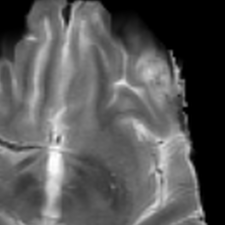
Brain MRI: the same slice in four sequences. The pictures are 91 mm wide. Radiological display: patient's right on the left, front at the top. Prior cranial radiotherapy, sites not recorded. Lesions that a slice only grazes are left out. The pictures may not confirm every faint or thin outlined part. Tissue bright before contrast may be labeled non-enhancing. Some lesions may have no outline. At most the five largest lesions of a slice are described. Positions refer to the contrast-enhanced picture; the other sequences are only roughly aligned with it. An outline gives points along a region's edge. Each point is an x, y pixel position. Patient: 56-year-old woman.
T2-weighted image.
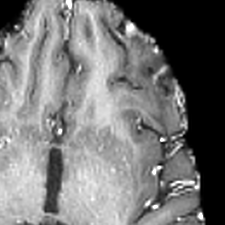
T1-weighted post-gadolinium image.
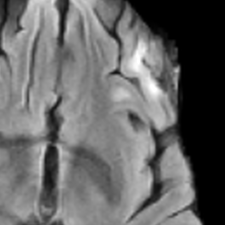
FLAIR image.
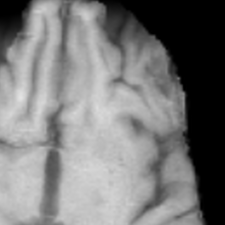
Unenhanced T1-weighted image.
There is a surgical cavity in the left frontal lobe, 10 × 6 mm on this slice. T2/FLAIR-bright signal of 38 × 17 mm, edema or treatment change, borders it. Position: outline (167, 70) (171, 75) (173, 85) (170, 95) (162, 91) (159, 86) (159, 77). There is enhancing tissue at the cavity margin in the left frontal lobe, measuring 9 × 4 mm. It lies within the bright signal around the cavity. Location in the picture: outline (163, 65) (167, 67) (166, 73) (163, 74) (160, 77) (159, 82) (154, 84) (153, 76).